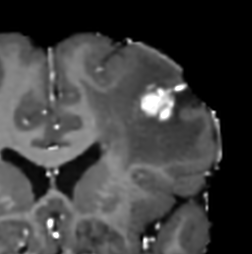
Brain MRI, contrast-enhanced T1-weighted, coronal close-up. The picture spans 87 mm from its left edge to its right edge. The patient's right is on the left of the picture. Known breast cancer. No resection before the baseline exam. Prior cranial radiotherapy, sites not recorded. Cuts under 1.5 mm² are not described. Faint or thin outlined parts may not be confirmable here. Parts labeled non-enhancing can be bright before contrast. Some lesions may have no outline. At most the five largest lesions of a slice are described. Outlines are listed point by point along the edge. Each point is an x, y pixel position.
In the left frontal lobe there is an enhancing mass, 18 × 13 mm. Position: outline (177, 84) (187, 86) (174, 94) (176, 103) (171, 119) (160, 121) (143, 114) (139, 108) (139, 99) (147, 89) (153, 86) (172, 88).